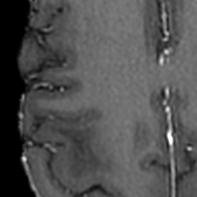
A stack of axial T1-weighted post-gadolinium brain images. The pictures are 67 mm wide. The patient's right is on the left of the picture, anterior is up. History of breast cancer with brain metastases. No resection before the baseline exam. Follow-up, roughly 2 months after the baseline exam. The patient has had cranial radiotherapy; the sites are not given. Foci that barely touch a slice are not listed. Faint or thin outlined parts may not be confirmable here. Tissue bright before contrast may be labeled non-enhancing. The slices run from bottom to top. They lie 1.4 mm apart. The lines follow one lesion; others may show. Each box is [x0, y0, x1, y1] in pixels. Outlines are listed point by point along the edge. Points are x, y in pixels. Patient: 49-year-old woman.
Slice 1: the lesion has no outline here.
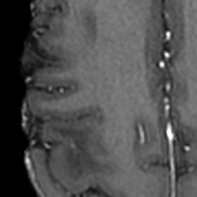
Slice 2: 3 mm, faint, box [70, 139, 76, 148].
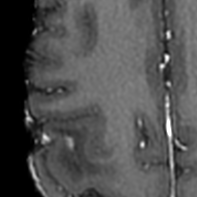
Slice 3: 12 × 5 mm in two parts, parts at box [41, 134, 51, 142] and box [63, 138, 74, 150].
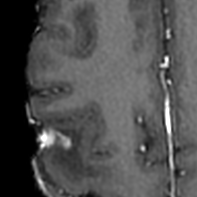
Slice 4: 12 × 8 mm, outline 51,127 71,138 72,147 62,148 55,145 41,149 41,145 37,142 39,132.
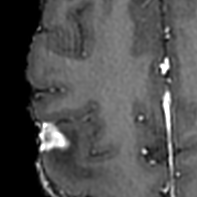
Slice 5: 13 × 11 mm, outline 44,121 56,123 63,134 72,141 68,150 62,151 57,148 49,153 39,152 41,145 39,134.
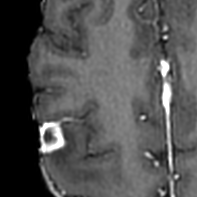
Slice 6: 12 × 10 mm, with a non-enhancing core, outline 44,121 58,122 68,142 65,147 49,154 41,152 41,126.
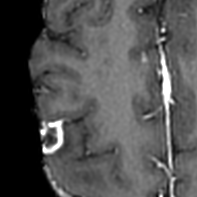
Slice 7: 13 × 9 mm, with a non-enhancing core, outline 60,120 64,129 64,145 57,152 47,155 41,148 41,128 48,121.
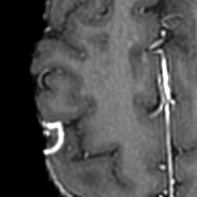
Slice 8: 12 × 9 mm, with a non-enhancing core, outline 48,121 60,121 66,133 64,145 51,156 43,152 44,147 41,144 43,128.
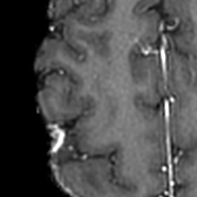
Slice 9: 11 × 7 mm, with a non-enhancing core, outline 51,123 56,123 66,133 66,141 57,152 50,154 51,149 45,144 45,134 47,126.
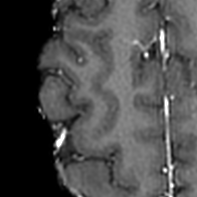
Slice 10: 9 × 6 mm in two parts, parts at outline 59,124 61,124 61,127 60,128 56,130 52,130 51,129 51,126 53,125 58,125 and outline 63,128 68,129 68,137 64,140 59,150 55,143 60,136.
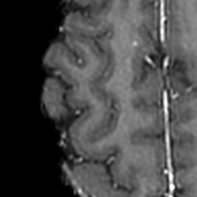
Slice 11: the lesion has no outline here.
- The images show an enhancing lesion in the right frontal lobe.
- It measures 13 × 11 mm in the axial plane and 13 mm in total height, with a volume of 0.64 mL.
- The non-enhancing core makes up 17% of its volume.